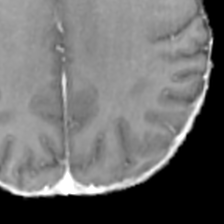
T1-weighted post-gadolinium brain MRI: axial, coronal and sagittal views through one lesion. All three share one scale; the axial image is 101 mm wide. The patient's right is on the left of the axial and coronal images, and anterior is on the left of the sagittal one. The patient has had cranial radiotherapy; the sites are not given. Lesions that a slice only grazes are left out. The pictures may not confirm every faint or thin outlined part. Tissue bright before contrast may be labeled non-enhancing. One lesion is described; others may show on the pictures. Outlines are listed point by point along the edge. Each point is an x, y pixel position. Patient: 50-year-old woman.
Axial: 76 mm long and up to 4 mm thick, outline (207, 74) (208, 90) (205, 95) (205, 101) (193, 122) (193, 128) (185, 136) (185, 141) (177, 149) (177, 152) (170, 159) (169, 163) (148, 180) (133, 187) (91, 196) (90, 188) (109, 186) (112, 183) (120, 183) (127, 178) (137, 178) (158, 164) (167, 155) (169, 148) (174, 144) (176, 136) (179, 135) (185, 127) (185, 124) (194, 109) (193, 104) (197, 101) (197, 98) (205, 88) (204, 76).
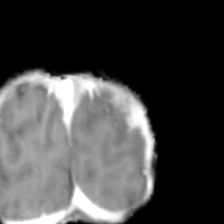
Coronal: 55 × 16 mm, outline (98, 78) (129, 89) (143, 104) (154, 139) (154, 155) (151, 157) (151, 176) (154, 179) (152, 187) (147, 184) (147, 177) (143, 174) (144, 139) (141, 132) (137, 127) (129, 127) (126, 120) (127, 116) (114, 108) (110, 93) (101, 92) (97, 94) (95, 92) (91, 82).
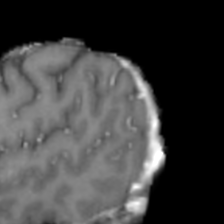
Sagittal: 60 mm long and up to 7 mm thick, outline (121, 57) (128, 60) (138, 71) (141, 71) (143, 81) (149, 88) (149, 91) (152, 93) (152, 97) (157, 104) (157, 112) (160, 120) (160, 127) (157, 129) (157, 132) (160, 135) (160, 141) (165, 153) (165, 159) (144, 187) (140, 190) (132, 191) (130, 190) (131, 187) (144, 170) (144, 162) (149, 158) (150, 126) (147, 108) (144, 101) (138, 97) (140, 92) (136, 87) (133, 75) (121, 65).
- There is a sheet-like enhancing lesion over the left cerebral hemisphere.
- It extends over 76 mm in the axial plane and 68 mm in height; volume 9.5 mL.